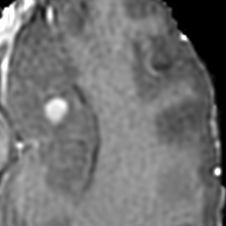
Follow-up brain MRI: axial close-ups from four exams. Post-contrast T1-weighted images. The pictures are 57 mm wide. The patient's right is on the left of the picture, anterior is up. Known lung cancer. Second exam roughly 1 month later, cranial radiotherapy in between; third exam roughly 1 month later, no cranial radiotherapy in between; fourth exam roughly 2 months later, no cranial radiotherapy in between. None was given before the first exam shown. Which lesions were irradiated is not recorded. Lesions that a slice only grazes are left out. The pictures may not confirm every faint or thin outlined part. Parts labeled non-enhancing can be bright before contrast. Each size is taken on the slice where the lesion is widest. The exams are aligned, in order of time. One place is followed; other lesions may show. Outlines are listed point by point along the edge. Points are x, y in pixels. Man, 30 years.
First exam: 7 × 6 mm, 0.16 mL, outline 55,95 68,102 69,112 62,122 54,125 47,121 44,105.
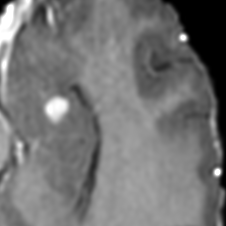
Second exam: 7 × 6 mm, 0.16 mL, outline 50,96 63,96 69,101 69,109 59,122 51,122 43,112 44,103.
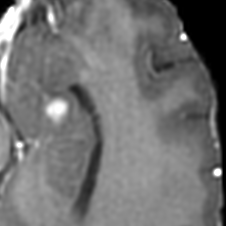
Third exam: 7 × 6 mm, 0.13 mL, outline 58,97 68,102 69,112 62,122 53,122 46,114 46,105.
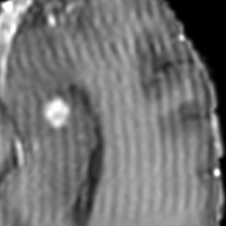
Fourth exam: 9 × 7 mm, 0.22 mL, outline 57,96 69,104 69,120 60,130 53,130 43,117 44,103.
Findings: A lesion in the left cerebral hemisphere is followed. On the second exam, it measures about the same, 7 mm. On the third exam, it measures 7 mm against 7 mm before (volume 0.16 to 0.13 mL). On the fourth exam, it measures 9 mm, previously 7 mm (volume 0.13 to 0.22 mL).